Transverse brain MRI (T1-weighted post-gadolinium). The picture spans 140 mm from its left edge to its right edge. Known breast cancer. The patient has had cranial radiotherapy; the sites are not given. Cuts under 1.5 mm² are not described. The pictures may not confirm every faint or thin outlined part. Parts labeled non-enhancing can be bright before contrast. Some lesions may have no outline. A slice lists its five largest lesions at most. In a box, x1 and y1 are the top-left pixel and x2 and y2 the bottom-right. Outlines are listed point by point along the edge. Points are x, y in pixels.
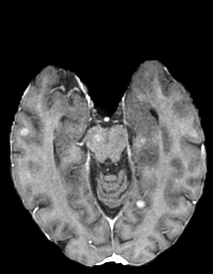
Four lesions are outlined on this slice. An enhancing nodule in the right temporal lobe measures 6 × 5 mm. Location in the picture: outline 22,128 28,128 29,133 27,135 21,135 20,130. An enhancing lesion, 5 mm, lies near the midline. Location in the picture: box x1=95 y1=135 x2=100 y2=141. In the left temporo-occipital region there is an enhancing metastasis, 6 × 6 mm. In the picture: outline 138,199 146,202 143,209 135,205. A faint lesion in the left temporo-occipital region measures 3 mm. Position: box x1=188 y1=202 x2=191 y2=206.